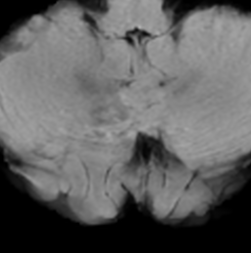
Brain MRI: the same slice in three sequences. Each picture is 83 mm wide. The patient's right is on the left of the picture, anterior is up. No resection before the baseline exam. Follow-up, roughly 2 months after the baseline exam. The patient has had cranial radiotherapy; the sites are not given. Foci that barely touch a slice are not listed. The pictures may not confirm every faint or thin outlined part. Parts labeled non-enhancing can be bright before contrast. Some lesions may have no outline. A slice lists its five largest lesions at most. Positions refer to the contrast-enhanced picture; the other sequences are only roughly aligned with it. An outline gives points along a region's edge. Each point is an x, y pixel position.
T2 FLAIR image.
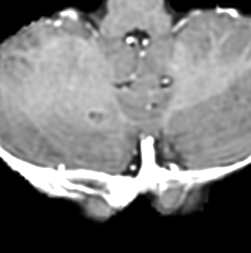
Post-contrast T1-weighted image.
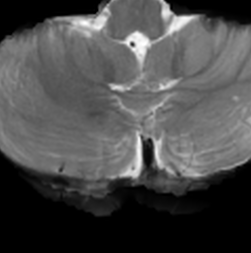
T2-weighted image.
Enhancement along the surgical cavity in the right cerebellar hemisphere measures 8 × 7 mm in three parts. It is faint on this slice. No surrounding edema is seen on this slice. Location in the picture: parts at outline 89,120 95,121 97,125 91,126 and outline 91,107 96,107 96,110 91,111 90,110 and outline 108,115 111,116 111,121 104,128 99,128 98,124 103,121.